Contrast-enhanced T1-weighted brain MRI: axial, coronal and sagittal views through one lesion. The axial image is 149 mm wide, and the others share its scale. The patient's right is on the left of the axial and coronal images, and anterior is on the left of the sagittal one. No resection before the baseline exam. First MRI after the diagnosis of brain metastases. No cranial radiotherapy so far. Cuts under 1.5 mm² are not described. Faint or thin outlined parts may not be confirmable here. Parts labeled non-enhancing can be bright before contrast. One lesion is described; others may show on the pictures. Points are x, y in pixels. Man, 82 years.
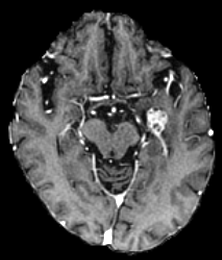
Axial: 20 × 16 mm, (157, 120).
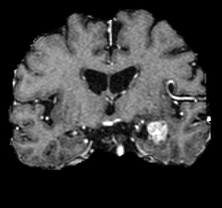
Coronal: 17 × 15 mm, (157, 130).
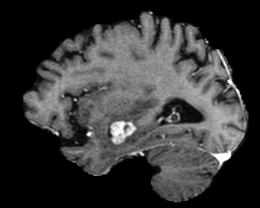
Sagittal: 19 × 15 mm, (120, 130).
The images show an enhancing lesion in the left cerebral hemisphere. It measures 20 × 16 mm in the axial plane and 16 mm in total height, with a volume of 1.8 mL.